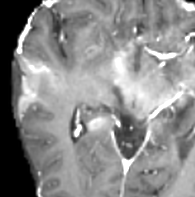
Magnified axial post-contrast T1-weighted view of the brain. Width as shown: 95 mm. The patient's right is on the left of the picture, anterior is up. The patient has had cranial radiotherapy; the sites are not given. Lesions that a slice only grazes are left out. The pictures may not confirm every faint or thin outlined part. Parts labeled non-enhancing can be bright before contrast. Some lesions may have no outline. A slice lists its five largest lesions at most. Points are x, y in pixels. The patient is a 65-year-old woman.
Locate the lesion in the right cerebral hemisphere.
(96, 123).
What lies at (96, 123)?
An enhancing metastasis in the right cerebral hemisphere measures 10 × 7 mm.